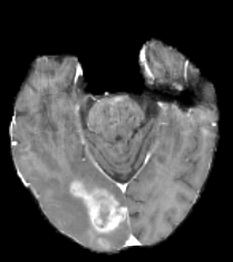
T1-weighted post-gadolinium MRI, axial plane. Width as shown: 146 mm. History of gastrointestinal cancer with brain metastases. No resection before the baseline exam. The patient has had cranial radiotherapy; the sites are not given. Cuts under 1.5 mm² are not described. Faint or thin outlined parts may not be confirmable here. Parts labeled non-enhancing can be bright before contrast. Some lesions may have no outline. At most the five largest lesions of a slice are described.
In the right parieto-occipital region there is a metastasis, 49 × 30 mm in two parts. It has a part labeled non-enhancing.